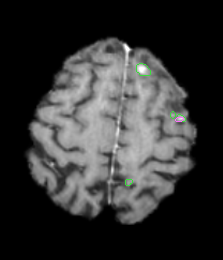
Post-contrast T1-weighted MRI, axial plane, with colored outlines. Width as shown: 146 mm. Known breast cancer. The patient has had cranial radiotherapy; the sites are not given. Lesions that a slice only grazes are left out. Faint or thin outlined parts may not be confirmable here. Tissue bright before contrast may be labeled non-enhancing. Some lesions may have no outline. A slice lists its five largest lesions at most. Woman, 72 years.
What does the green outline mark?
A faint lesion in the left frontoparietal region measures 5 mm. An enhancing lesion, 10 × 7 mm, lies in the left frontal lobe. In the left frontal lobe there is a faint lesion, 4 mm. An enhancing metastasis in the left frontal lobe measures 6 × 5 mm. It has a part labeled non-enhancing.
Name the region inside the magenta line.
The part labeled non-enhancing, 5 mm.